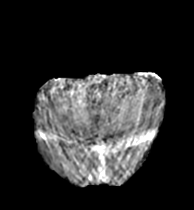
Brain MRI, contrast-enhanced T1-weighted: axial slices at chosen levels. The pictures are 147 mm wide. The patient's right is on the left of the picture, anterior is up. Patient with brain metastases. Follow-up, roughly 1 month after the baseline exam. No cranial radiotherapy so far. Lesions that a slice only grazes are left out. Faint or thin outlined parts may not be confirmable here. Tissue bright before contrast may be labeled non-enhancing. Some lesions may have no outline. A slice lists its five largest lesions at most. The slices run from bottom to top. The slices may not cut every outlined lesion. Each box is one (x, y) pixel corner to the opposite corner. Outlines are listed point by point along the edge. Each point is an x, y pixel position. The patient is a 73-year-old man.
Slice 1: No metastasis is outlined at this level.
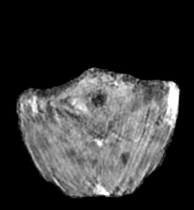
Slice 2: No metastasis recorded here.
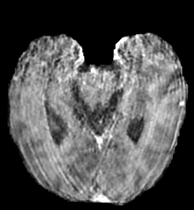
Slice 3: No metastasis recorded here.
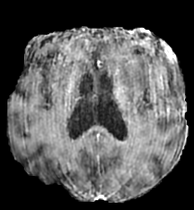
Slice 4: Enhancement along the surgical cavity in the left fronto-insular region, 12 × 7 mm, outline 155,71 160,72 160,75 162,77 162,86 158,86 154,82 154,72.
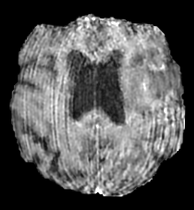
Slice 5: Surgical cavity in the left frontal lobe, 31 × 26 mm; outline 150,68 165,68 169,74 172,94 163,106 150,107 142,93 143,74.
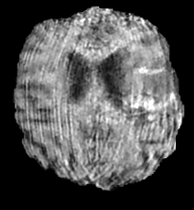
Slice 6: Enhancement along the surgical cavity in the left frontal lobe, 38 × 36 mm in four parts, largest parts at outline 133,89 136,91 137,89 141,89 141,93 143,97 148,99 153,99 155,105 164,103 167,103 167,106 157,111 156,110 147,111 142,107 131,108 129,98 and outline 140,68 145,68 149,72 145,74 139,74 137,81 132,78 133,72 and outline 172,94 174,94 175,99 170,101 169,99 170,95; surgical cavity in the left frontal lobe, 31 × 27 mm; outline 165,69 171,84 171,96 169,101 155,106 152,99 142,97 137,86 138,74 149,71 159,72.
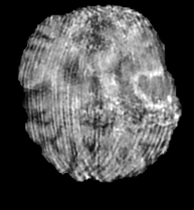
Slice 7: Enhancement along the surgical cavity in the left frontal lobe, 40 mm long and up to 9 mm thick, outline 159,69 164,70 164,75 157,76 149,79 148,77 143,74 140,76 137,85 138,88 145,93 154,104 164,102 168,96 173,97 172,104 170,105 171,106 170,111 168,113 162,114 159,110 153,111 148,108 145,108 138,97 135,96 132,90 132,85 130,83 130,76 132,74 135,74 138,71 147,70 153,71; surgical cavity in the left frontal lobe, 28 × 22 mm; outline 142,74 151,79 156,76 165,76 166,81 169,84 169,96 166,102 153,104 150,99 138,89 137,84 139,76.
Findings: Surgical cavity in the left frontal lobe, 32 × 25 mm, with 6.8 mL of enhancing tissue at its margin.